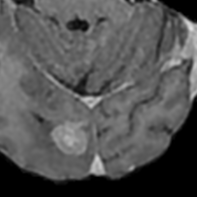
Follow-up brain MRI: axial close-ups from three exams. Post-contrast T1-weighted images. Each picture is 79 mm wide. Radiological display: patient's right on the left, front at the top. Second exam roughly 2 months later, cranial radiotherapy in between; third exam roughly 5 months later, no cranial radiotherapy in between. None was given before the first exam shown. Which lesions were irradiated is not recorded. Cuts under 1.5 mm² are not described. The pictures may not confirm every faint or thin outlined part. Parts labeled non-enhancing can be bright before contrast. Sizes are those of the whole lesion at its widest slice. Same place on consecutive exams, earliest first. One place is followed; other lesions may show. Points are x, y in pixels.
First exam: 17 × 14 mm, 2.3 mL, (70, 138).
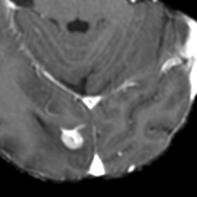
Second exam: 10 × 9 mm, 0.44 mL, (71, 138).
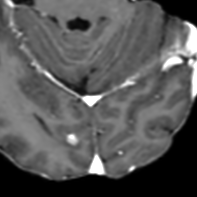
Third exam: 6 × 5 mm, 0.10 mL, (72, 139).
The images follow a lesion in the right cerebral hemisphere. On the second exam, it has shrunk from 17 to 10 mm (volume 2.3 to 0.44 mL). On the third exam, it has shrunk from 10 to 6 mm (volume 0.44 to 0.10 mL).